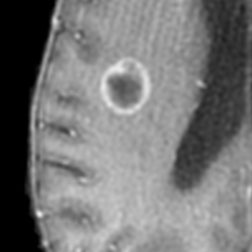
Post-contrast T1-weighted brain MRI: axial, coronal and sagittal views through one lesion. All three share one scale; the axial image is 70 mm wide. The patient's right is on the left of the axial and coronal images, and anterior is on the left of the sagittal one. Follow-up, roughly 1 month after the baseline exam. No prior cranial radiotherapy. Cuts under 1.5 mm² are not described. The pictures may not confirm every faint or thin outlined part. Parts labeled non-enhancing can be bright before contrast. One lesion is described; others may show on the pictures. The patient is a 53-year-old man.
Axial: 17 × 15 mm.
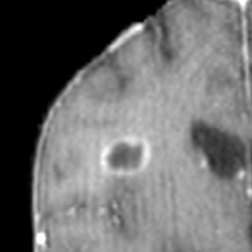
Coronal: 16 × 12 mm.
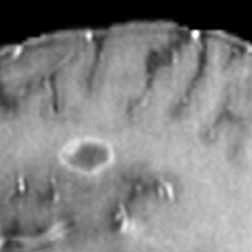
Sagittal: 16 × 13 mm.
There is a metastasis in the right cerebral hemisphere. It measures 17 × 15 mm in the axial plane and 12 mm in total height, with a volume of 1.5 mL. The non-enhancing core makes up 24% of its volume.